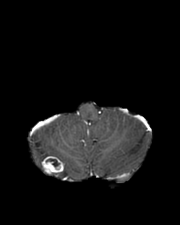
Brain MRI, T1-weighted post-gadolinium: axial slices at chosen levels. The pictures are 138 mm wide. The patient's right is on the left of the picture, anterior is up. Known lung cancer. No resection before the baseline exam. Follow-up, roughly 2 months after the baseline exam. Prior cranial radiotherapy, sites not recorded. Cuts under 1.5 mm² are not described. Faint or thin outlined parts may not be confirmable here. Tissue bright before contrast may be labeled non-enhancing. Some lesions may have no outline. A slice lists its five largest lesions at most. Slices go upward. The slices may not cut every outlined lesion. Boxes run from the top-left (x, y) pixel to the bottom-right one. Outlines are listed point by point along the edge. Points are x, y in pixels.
Slice 1: Metastasis in the right cerebellar hemisphere, 19 × 15 mm, (51, 164).
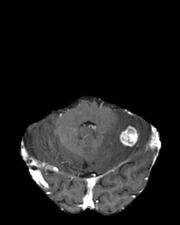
Slice 2: Metastasis in the left posterior fossa, 17 × 14 mm, (129, 136).
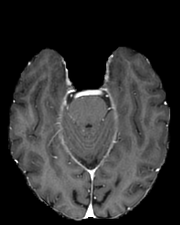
Slice 3: No metastasis is outlined at this level.
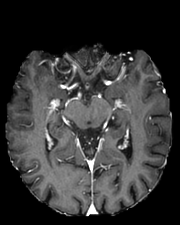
Slice 4: No metastasis is outlined at this level.
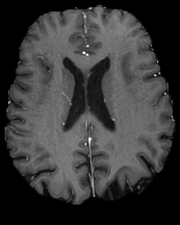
Slice 5: No metastasis recorded here.
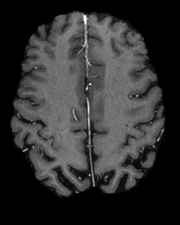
Slice 6: No lesion marked on this slice.
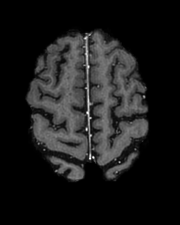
Slice 7: No metastasis recorded here.
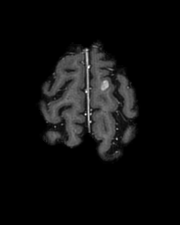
Slice 8: Enhancing nodule in the left frontal lobe, 10 × 7 mm, (104, 85).
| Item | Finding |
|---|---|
| Metastases | 3, total 3.8 mL |
| Largest by volume | 19 × 15 mm in the right cerebellar hemisphere |